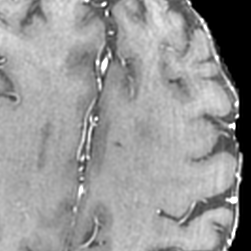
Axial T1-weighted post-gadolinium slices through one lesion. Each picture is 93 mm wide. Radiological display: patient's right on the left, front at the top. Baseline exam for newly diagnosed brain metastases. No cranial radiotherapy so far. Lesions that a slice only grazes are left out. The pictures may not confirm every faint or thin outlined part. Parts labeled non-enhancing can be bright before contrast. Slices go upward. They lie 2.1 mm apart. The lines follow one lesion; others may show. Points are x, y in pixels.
Slice 1: the lesion has no outline here.
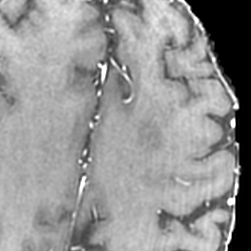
Slice 2: the lesion has no outline here.
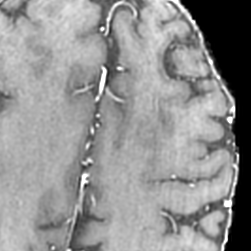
Slice 3: 4 mm, faint, (153, 131).
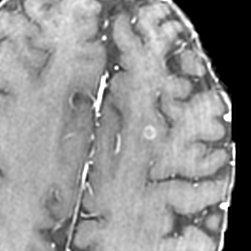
Slice 4: 7 × 6 mm, with a non-enhancing core, (150, 133).
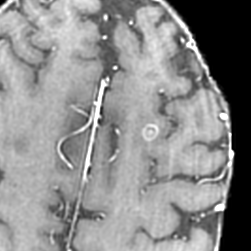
Slice 5: 8 × 7 mm, with a non-enhancing core, (149, 132).
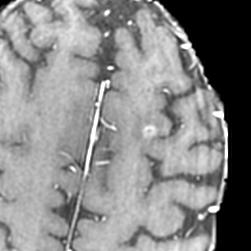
Slice 6: 7 × 6 mm, (150, 131).
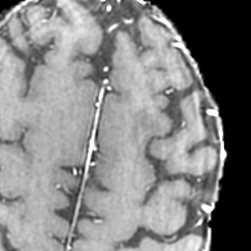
Slice 7: the lesion has no outline here.
There is an enhancing metastasis in the left frontal lobe. Overall size: 8 × 7 mm axially, 11 mm craniocaudally; volume 0.22 mL. About 27% of the lesion does not enhance.